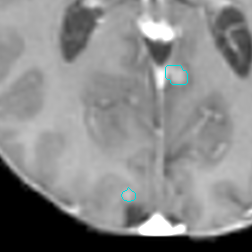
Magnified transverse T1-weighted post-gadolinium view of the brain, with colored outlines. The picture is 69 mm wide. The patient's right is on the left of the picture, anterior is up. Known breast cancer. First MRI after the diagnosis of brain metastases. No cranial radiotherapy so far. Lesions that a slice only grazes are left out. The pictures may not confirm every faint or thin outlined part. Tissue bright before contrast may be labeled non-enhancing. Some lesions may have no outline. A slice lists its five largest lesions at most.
Cyan: tumor.
Findings: A lesion in the right occipital lobe measures 4 mm. It is faint on this slice. There is an enhancing nodule near the midline, measuring 7 × 5 mm.